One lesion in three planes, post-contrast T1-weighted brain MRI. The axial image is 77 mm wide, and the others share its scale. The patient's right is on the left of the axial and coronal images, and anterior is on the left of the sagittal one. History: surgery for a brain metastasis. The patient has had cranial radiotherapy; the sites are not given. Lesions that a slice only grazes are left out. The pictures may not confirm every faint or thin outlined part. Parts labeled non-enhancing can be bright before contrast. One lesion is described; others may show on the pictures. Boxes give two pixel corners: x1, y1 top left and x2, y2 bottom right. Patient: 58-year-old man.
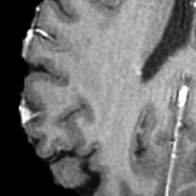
Axial: 9 × 5 mm, box x1=19 y1=103 x2=32 y2=125.
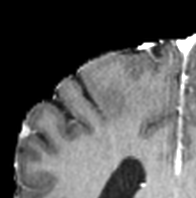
Coronal: 7 × 6 mm, box x1=19 y1=124 x2=32 y2=140.
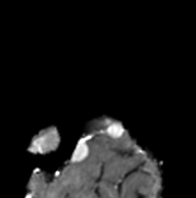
Sagittal: 8 × 7 mm, box x1=105 y1=124 x2=124 y2=140.
{"lesion": "metastasis at the surface of the right parietal region", "size": "9 × 5 mm axial, 6 mm high, 0.10 mL"}